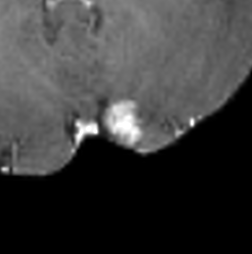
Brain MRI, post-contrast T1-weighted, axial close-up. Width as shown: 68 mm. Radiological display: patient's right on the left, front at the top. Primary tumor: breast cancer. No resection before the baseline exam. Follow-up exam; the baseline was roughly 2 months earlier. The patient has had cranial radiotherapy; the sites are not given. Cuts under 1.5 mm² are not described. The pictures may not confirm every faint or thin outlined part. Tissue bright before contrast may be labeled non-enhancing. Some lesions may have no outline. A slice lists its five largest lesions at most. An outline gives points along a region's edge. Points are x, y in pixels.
In the left cerebellar hemisphere there is an enhancing metastasis, 14 × 12 mm. Position: outline 109,100 139,101 140,142 117,142 108,133 102,116.